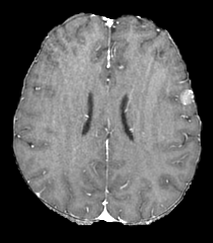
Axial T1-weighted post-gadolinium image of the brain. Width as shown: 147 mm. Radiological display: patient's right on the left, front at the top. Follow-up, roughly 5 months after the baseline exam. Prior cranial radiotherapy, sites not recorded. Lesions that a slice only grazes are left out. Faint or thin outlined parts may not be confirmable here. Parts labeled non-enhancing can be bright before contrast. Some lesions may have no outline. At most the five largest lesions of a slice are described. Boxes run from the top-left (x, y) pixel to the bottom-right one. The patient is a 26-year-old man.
There is a poorly enhancing lesion in the left parietal lobe, measuring 2 mm. Location in the picture: box (162, 136) to (165, 139). An enhancing nodule in the left frontal lobe measures 11 × 11 mm. Location in the picture: box (179, 89) to (194, 105).